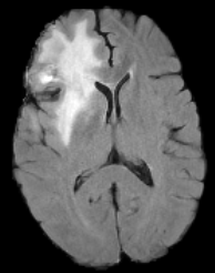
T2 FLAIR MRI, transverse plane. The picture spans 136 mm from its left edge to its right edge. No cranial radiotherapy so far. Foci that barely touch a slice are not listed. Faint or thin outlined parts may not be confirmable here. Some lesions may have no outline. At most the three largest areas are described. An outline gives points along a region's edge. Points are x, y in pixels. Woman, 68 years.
Findings: Bright signal of 81 × 45 mm borders the surgical cavity in the right frontal lobe. Extent of the bright signal: outline 83,19 88,20 88,32 100,39 95,50 103,60 98,72 100,79 94,84 98,101 93,114 75,124 70,145 64,146 47,124 52,115 46,105 57,102 63,94 62,88 55,85 62,77 61,72 51,63 37,67 40,71 36,79 45,85 43,90 33,86 31,71 40,43 52,28 58,27 70,36 72,25. Edema of 8 × 4 mm is seen at this level, with no outlined lesion in it. Extent of the bright signal: outline 33,115 37,118 37,127 34,127 32,123.
Impression: Perilesional edema.